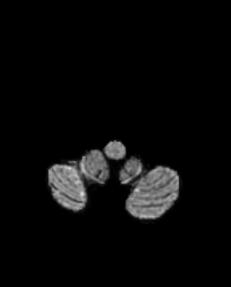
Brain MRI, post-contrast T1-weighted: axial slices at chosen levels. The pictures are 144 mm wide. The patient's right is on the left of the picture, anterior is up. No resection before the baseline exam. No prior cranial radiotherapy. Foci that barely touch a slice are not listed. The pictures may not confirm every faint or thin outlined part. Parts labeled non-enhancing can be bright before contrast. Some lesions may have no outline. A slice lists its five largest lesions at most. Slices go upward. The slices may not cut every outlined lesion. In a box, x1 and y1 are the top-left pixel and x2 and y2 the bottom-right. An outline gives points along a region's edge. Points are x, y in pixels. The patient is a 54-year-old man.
Slice 1: Metastatic lesion in the right cerebellar hemisphere, 4 mm, box x1=81 y1=191 x2=83 y2=197.
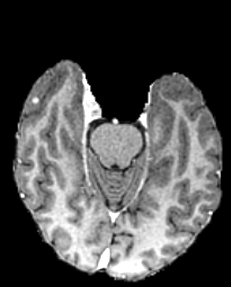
Slice 2: Metastasis in the right temporal lobe, 5 × 4 mm, box x1=33 y1=97 x2=38 y2=105.
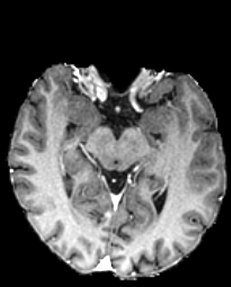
Slice 3: Metastasis in the paramedian parieto-occipital region, 6 × 5 mm, box x1=105 y1=210 x2=113 y2=219.
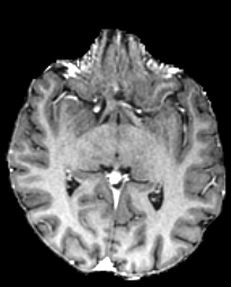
Slice 4: Metastasis at the surface of the right temporal lobe, 4 mm, box x1=8 y1=149 x2=14 y2=153; enhancing lesion at the surface of the right temporal lobe, 2 mm, box x1=8 y1=160 x2=11 y2=162; enhancing metastasis in the paramedian frontal region, 6 × 3 mm, box x1=113 y1=83 x2=119 y2=92.
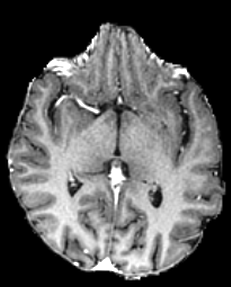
Slice 5: Metastasis at the surface of the right temporal lobe, 5 mm, box x1=8 y1=158 x2=14 y2=164; metastasis at the surface of the right temporal lobe, 3 mm, box x1=8 y1=149 x2=11 y2=153; metastasis in the right parieto-occipital region, 4 mm, box x1=83 y1=250 x2=89 y2=252; lesion in the paramedian frontal region, 2 mm, box x1=115 y1=87 x2=117 y2=90.
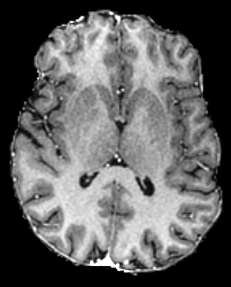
Slice 6: Metastasis in the left parieto-occipital region, 5 mm, box x1=124 y1=259 x2=128 y2=266.
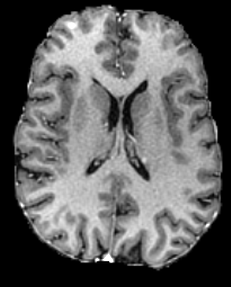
Slice 7: Enhancing lesion in the right frontal lobe, 8 × 5 mm, box x1=66 y1=21 x2=78 y2=29; metastasis in the left cerebral hemisphere, 5 mm, box x1=142 y1=157 x2=146 y2=164.
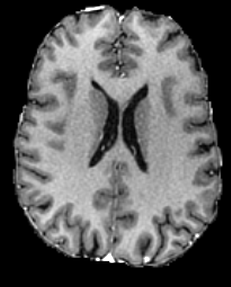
Slice 8: Enhancing nodule in the left parieto-occipital region, 5 × 5 mm, box x1=143 y1=256 x2=150 y2=262.
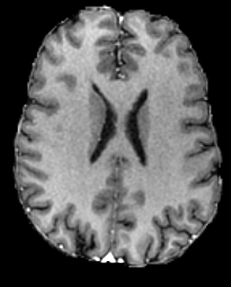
Slice 9: Lesion in the right frontal lobe, 3 mm, box x1=33 y1=119 x2=36 y2=123; enhancing metastasis in the left parieto-occipital region, 2 mm, box x1=146 y1=259 x2=149 y2=262.
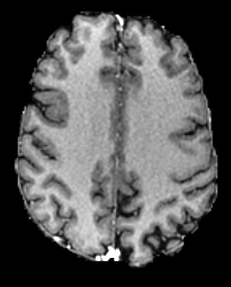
Slice 10: Faint lesion in the paramedian frontal region, 2 mm, box x1=132 y1=59 x2=135 y2=61.
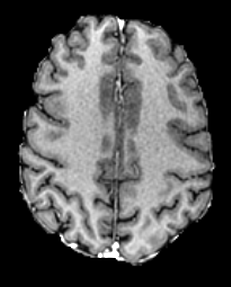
Slice 11: Poorly enhancing lesion in the left cerebral hemisphere, 2 mm, box x1=134 y1=137 x2=137 y2=140.
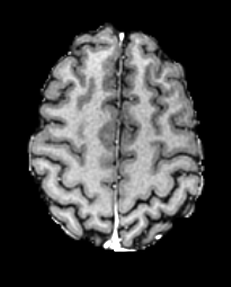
Slice 12: No metastasis is outlined at this level.
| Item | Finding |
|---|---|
| Metastases | 14, total 0.43 mL |
| Largest by volume | 8 × 5 mm in the right frontal lobe |
| Compartments | 13 supratentorial, 1 infratentorial |